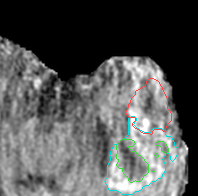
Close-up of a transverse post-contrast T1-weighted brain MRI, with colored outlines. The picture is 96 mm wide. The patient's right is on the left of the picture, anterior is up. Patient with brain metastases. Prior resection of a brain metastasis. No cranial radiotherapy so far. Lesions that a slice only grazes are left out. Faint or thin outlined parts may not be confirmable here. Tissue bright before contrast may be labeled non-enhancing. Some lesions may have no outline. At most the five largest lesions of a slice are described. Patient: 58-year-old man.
Cyan: tumor; green: non-enhancing core; red: surgical cavity.
{"cavity": "in the left temporal lobe, 27 × 22 mm", "lesion 1": "enhancing tissue at the cavity margin in the left cerebral hemisphere, 39 × 32 mm, partly non-enhancing"}